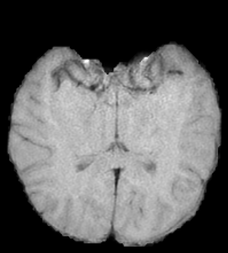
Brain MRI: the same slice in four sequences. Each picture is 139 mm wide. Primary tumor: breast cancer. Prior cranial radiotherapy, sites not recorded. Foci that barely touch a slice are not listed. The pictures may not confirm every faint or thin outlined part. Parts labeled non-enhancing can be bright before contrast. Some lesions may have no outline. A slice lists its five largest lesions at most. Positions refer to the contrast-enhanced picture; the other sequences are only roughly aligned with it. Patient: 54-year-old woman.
Pre-contrast T1-weighted image.
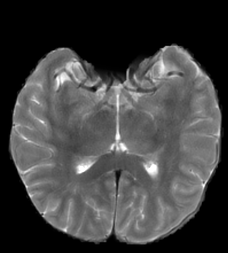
T2-weighted image.
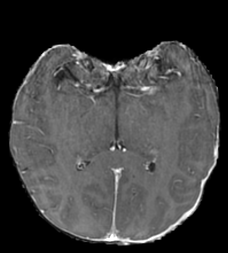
Contrast-enhanced T1-weighted image.
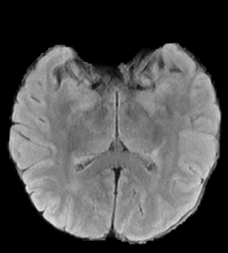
FLAIR image.
This slice shows three metastases. A plaque-like enhancing deposit over the right cerebral hemisphere measures 121 mm from end to end in three parts. Over the paramedian frontal region there is a plaque-like enhancing deposit, 15 mm long and up to 4 mm thick. There is a plaque-like enhancing deposit over the left cerebral hemisphere, measuring 91 mm long and up to 4 mm thick.